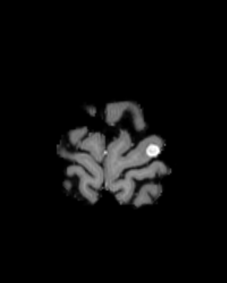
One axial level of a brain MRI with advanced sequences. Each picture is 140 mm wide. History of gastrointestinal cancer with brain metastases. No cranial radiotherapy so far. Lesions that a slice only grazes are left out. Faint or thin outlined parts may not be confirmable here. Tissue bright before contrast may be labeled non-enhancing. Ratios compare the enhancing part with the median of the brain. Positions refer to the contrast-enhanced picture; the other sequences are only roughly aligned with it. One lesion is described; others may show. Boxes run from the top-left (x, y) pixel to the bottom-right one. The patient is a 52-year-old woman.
Contrast-enhanced T1-weighted image.
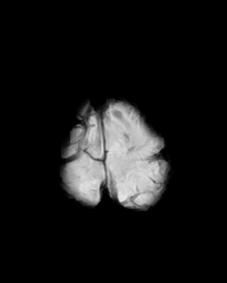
Susceptibility-weighted image.
An enhancing metastasis, 10 × 9 mm, lies in the left frontoparietal region. Position: box (146, 144) to (160, 158).